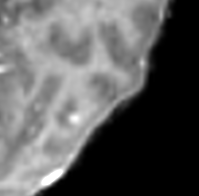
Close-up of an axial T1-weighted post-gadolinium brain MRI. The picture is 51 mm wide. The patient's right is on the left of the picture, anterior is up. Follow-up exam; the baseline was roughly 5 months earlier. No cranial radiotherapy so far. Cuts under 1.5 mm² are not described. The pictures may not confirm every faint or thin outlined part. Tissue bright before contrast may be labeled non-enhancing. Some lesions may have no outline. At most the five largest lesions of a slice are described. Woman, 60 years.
- In the left temporo-occipital region there is an enhancing lesion, 3 mm.